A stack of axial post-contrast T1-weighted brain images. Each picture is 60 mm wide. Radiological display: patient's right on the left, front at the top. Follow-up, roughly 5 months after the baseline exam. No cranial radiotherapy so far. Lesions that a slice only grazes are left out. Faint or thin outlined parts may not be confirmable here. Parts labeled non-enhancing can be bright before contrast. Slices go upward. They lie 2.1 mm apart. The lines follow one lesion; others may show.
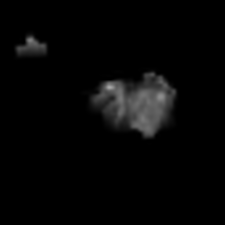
Slice 1: the lesion has no outline here.
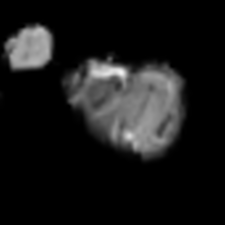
Slice 2: 7 × 6 mm, with a part labeled non-enhancing.
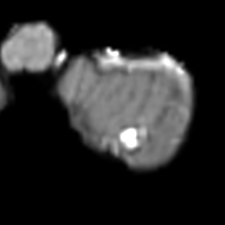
Slice 3: 11 × 8 mm, with a part labeled non-enhancing.
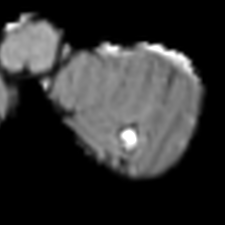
Slice 4: 9 × 7 mm, with a part labeled non-enhancing.
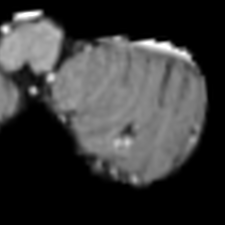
Slice 5: 7 × 6 mm, with a part labeled non-enhancing.
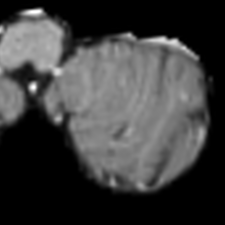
Slice 6: the lesion has no outline here.
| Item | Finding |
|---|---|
| Lesion | metastatic lesion in the left cerebellar hemisphere |
| Size | 11 × 8 mm axial, 9 mm high, 0.28 mL |
| Part labeled non-enhancing | 84% |